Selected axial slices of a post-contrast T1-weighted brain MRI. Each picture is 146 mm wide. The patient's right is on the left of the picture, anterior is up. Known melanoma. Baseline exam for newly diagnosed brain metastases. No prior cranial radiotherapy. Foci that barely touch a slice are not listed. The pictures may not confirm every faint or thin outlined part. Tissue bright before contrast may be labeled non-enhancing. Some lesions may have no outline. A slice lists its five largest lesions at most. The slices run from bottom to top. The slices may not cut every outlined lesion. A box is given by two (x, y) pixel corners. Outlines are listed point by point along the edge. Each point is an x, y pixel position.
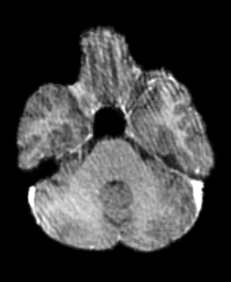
Slice 1: No lesion marked on this slice.
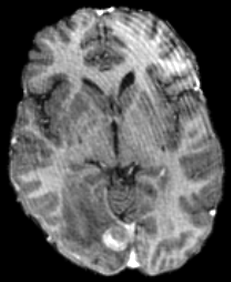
Slice 2: Enhancing lesion near the tentorium on the right, 19 × 17 mm, (116, 238).
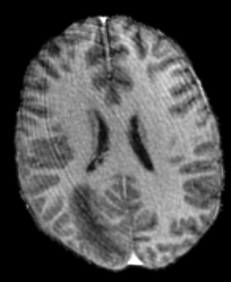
Slice 3: No metastasis recorded here.
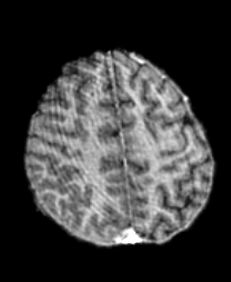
Slice 4: No metastasis is outlined at this level.
- One metastasis of 19 × 17 mm (2.3 mL) lies near the tentorium on the right.